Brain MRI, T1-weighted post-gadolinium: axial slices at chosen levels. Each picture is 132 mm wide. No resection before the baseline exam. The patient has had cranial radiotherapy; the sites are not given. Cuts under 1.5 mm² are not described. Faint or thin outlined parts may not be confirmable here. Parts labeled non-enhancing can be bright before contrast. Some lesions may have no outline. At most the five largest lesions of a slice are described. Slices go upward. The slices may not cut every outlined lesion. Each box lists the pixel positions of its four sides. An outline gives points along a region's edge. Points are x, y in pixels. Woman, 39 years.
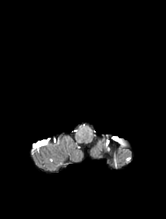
Slice 1: Enhancing nodule in the right cerebellar hemisphere, 3 mm, box left=50, top=159, right=53, bottom=162; metastasis at the surface of the left cerebellar hemisphere, 4 mm, box left=126, top=157, right=131, bottom=162.
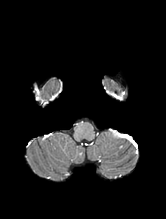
Slice 2: Enhancing lesion in the cerebellum near the midline, 3 mm, box left=79, top=152, right=83, bottom=156; enhancing lesion in the left cerebellar hemisphere, 4 mm, box left=119, top=145, right=123, bottom=149.
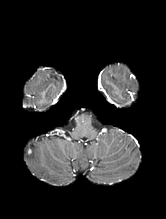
Slice 3: Enhancing lesion in the right cerebellar hemisphere, 5 mm, box left=27, top=149, right=32, bottom=154.
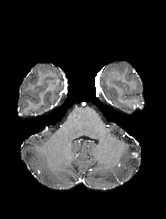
Slice 4: Enhancing nodule in the right cerebellar hemisphere, 4 mm, box left=37, top=169, right=41, bottom=174; metastasis in the left cerebellar hemisphere, 4 mm, box left=118, top=163, right=121, bottom=167; metastasis in the left cerebellar hemisphere, 6 × 4 mm, outline (132, 152) (137, 153) (138, 157) (135, 158) (134, 156) (132, 156).
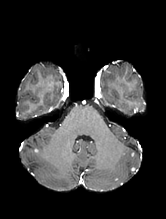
Slice 5: Enhancing nodule in the right cerebellar hemisphere, 4 mm, box left=34, top=148, right=39, bottom=153; enhancing lesion in the left cerebellar hemisphere, 4 mm, box left=115, top=178, right=119, bottom=181; enhancing metastasis in the left cerebellar hemisphere, 4 mm, box left=131, top=167, right=136, bottom=172; metastasis in the left cerebellar hemisphere, 4 mm, box left=131, top=152, right=135, bottom=157.
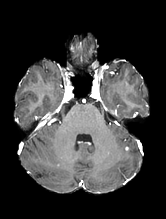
Slice 6: Metastasis in the right cerebellar hemisphere, 2 mm, box left=57, top=164, right=59, bottom=166; enhancing lesion in the left cerebellar hemisphere, 4 mm, box left=125, top=146, right=130, bottom=151.
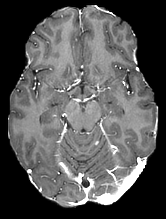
Slice 7: Enhancing nodule in the left medial cerebellum, 5 mm, box left=94, top=141, right=99, bottom=145.
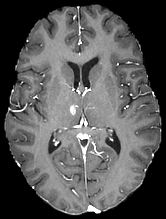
Slice 8: Metastasis in the right deep gray matter, 8 × 7 mm, outline (71, 104) (78, 108) (75, 116) (69, 114).
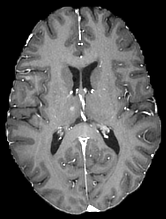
Slice 9: Enhancing nodule in the right frontal lobe, 4 mm, box left=26, top=77, right=30, bottom=80; metastasis in the right deep gray matter, 5 × 5 mm, outline (71, 106) (74, 106) (75, 107) (75, 111) (74, 112) (71, 112) (70, 111) (70, 107).
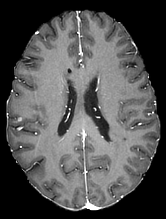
Slice 10: Metastasis in the right parietal lobe, 5 mm, box left=18, top=117, right=22, bottom=122.
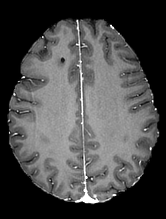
Slice 11: Metastasis in the left parieto-occipital region, 4 mm, box left=93, top=194, right=97, bottom=198.
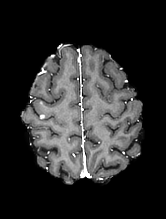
Slice 12: Enhancing lesion in the right frontoparietal region, 5 × 5 mm, outline (41, 114) (46, 115) (45, 119) (40, 119); enhancing nodule in the right frontal lobe, 3 mm, box left=40, top=101, right=43, bottom=105.
Outlined metastases on these slices: 20. The largest by volume lies in the right deep gray matter and measures 8 × 7 mm.